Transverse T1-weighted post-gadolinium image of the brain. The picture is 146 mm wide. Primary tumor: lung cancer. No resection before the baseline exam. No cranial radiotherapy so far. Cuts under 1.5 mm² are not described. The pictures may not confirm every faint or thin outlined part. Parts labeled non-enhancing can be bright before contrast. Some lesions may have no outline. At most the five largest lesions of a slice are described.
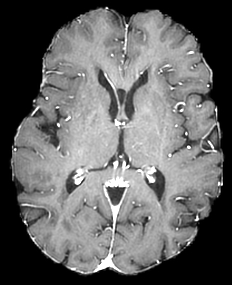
Findings: A metastasis in the left parieto-occipital region measures 3 mm.
Impression: Enhancing lesion in the left parieto-occipital region.